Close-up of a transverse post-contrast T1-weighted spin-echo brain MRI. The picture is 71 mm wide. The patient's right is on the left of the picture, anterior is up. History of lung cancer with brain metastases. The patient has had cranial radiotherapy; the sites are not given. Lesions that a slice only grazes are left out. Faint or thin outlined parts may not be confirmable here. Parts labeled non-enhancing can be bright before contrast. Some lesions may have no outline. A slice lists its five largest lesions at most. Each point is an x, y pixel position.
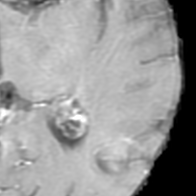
- A faint lesion, 9 × 6 mm, lies in the left temporoparietal region. In the picture: (125, 149).